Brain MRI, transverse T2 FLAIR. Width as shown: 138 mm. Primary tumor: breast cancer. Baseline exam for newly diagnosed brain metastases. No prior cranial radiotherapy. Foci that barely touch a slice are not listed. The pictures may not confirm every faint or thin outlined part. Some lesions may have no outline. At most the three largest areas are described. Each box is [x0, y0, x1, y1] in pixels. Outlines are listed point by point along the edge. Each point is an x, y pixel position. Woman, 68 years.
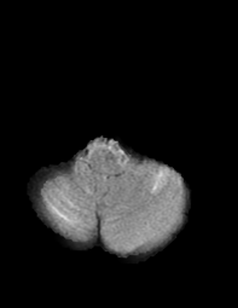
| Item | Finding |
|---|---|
| Edema 1 | 19 × 8 mm; box [48, 202, 74, 223] |
| Edema 2 | 14 × 9 mm in the left cerebellar hemisphere; outline 158,172 163,172 164,174 167,176 169,179 169,185 163,188 162,187 164,183 164,180 162,178 159,179 156,181 156,183 159,186 159,190 155,193 152,193 150,190 152,188 152,184 155,182 156,175 158,174 |